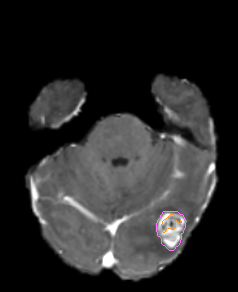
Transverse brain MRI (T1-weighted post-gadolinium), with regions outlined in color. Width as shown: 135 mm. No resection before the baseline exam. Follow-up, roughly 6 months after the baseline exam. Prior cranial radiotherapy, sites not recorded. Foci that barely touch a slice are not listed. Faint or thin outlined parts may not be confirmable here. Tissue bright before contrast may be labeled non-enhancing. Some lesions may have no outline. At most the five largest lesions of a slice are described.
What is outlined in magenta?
A metastasis near the tentorium on the left measures 22 × 17 mm. A non-enhancing core lies within it.
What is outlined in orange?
The non-enhancing core, 12 × 8 mm.